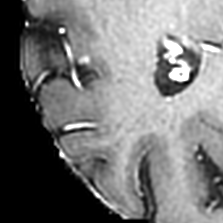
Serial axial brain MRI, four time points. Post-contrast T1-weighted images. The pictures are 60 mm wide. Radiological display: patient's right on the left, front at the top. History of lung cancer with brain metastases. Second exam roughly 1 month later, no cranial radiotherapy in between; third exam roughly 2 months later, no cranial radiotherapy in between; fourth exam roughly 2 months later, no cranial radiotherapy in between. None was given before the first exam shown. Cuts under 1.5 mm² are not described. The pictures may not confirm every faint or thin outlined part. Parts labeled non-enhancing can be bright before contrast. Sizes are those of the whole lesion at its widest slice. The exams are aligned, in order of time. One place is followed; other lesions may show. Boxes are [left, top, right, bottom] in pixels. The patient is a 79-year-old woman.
First exam: 4 mm, 0.02 mL, box [78, 54, 90, 65].
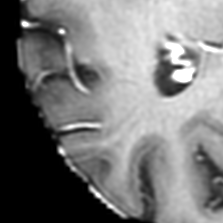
Second exam: 3 mm, 0.007 mL, faint, box [78, 59, 87, 64].
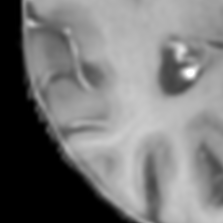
Third exam: no lesion outlined at this place.
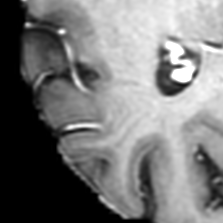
Fourth exam: no lesion outlined at this place.
A lesion in the right temporal lobe is followed. On the second exam, it measures 3 mm against 4 mm before (volume 0.02 to 0.007 mL). On the third exam, it has no outline now; it measured 3 mm. On the fourth exam, it still has no outline.